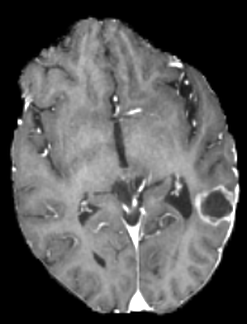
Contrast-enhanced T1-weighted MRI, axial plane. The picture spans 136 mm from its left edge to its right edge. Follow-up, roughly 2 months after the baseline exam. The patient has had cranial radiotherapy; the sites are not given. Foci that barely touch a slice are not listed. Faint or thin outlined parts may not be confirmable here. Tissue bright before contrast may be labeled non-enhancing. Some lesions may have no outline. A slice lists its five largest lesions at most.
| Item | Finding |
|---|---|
| Cavity | in the left temporal lobe, 20 × 16 mm |
| Lesion 1 | enhancement along the surgical cavity in the left temporal lobe, 25 mm long and up to 5 mm thick |